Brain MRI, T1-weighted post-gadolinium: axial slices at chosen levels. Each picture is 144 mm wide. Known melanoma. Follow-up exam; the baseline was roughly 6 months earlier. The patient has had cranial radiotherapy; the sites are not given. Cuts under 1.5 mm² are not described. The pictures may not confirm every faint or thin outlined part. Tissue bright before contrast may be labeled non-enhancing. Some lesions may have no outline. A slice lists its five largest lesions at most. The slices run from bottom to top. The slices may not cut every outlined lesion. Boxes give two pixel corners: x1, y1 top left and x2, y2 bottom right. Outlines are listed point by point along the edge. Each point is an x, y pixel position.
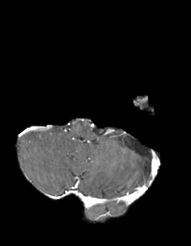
Slice 1: No metastasis is outlined at this level.
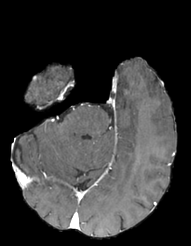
Slice 2: No metastasis recorded here.
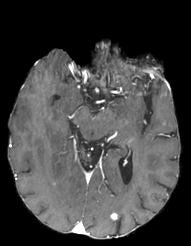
Slice 3: Poorly enhancing lesion in the right temporo-occipital region, 3 mm, box x1=52 y1=182 x2=56 y2=185; lesion in the left parieto-occipital region, 8 × 7 mm, outline 113,211 119,215 119,220 117,220 113,222 113,221 110,219 110,215.
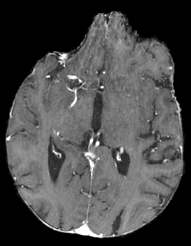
Slice 4: Enhancing metastasis in the left frontal lobe, 4 mm, box x1=168 y1=66 x2=173 y2=70.
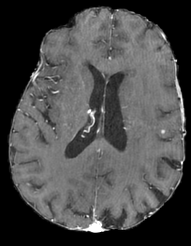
Slice 5: Enhancing metastasis in the left frontoparietal region, 5 mm, box x1=160 y1=129 x2=166 y2=134.
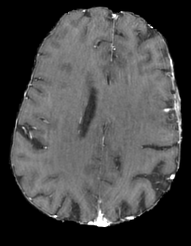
Slice 6: Enhancing tissue at the cavity margin in the left frontal lobe, 9 × 4 mm, outline 164,108 174,108 174,110 171,110 168,113 164,113 162,110; surgical cavity in the left frontal lobe, 8 × 6 mm; outline 171,100 172,103 170,104 170,105 172,106 172,108 167,108 168,106 168,105 165,102 164,101 169,101.
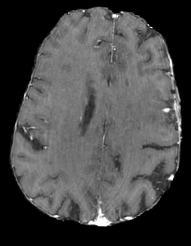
Slice 7: Faint lesion in the left parietal lobe, 2 mm, box x1=151 y1=197 x2=153 y2=199; enhancing tissue at the cavity margin in the left frontal lobe, 6 × 4 mm, outline 164,108 170,108 170,111 168,113 164,113 162,112 162,109; surgical cavity in the left frontal lobe, 7 × 4 mm; outline 163,100 166,100 167,101 168,101 171,100 172,103 171,103 169,105 166,103 164,103.
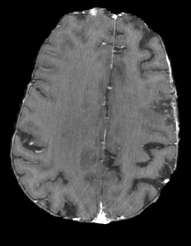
Slice 8: Faint lesion in the right parietal lobe, 4 mm, box x1=64 y1=200 x2=67 y2=204; metastasis in the right frontal region, 8 × 7 mm, outline 95,7 98,10 97,16 91,16 88,10; enhancement along the surgical cavity in the left frontal lobe, 2 mm, box x1=163 y1=103 x2=166 y2=105; surgical cavity in the left frontal lobe, 16 × 11 mm; outline 172,98 173,104 170,111 168,109 167,110 165,109 161,112 160,109 159,111 159,113 156,112 155,108 158,108 165,104 164,103 159,103 159,100 168,100; surgical cavity in the left frontal lobe, 6 × 4 mm; outline 169,117 171,120 171,124 166,122 166,119.
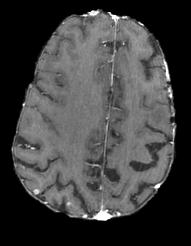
Slice 9: Enhancing nodule in the right parietal lobe, 6 × 5 mm, outline 34,189 39,189 39,194 33,194 32,190; enhancing metastasis in the right parietal lobe, 5 × 4 mm, outline 70,201 72,202 72,204 67,207 66,206 66,202; metastasis in the right frontal region, 11 × 6 mm, outline 92,8 99,10 100,13 99,13 97,16 90,16 86,13 87,10; surgical cavity in the left frontal lobe, 12 × 4 mm; outline 169,105 172,105 172,110 167,110 166,109 165,109 164,110 159,110 158,109 157,109 157,107 158,107 159,106 161,106 161,107 162,106 166,106 167,107.
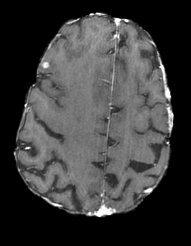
Slice 10: Enhancing nodule at the surface of the right frontal lobe, 8 × 6 mm, outline 41,61 47,61 51,67 44,70; metastatic lesion in the right frontal region, 7 × 4 mm, outline 93,9 94,10 96,10 96,12 95,13 93,13 91,15 88,15 87,14 87,11 90,11.
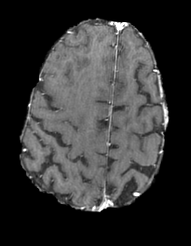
Slice 11: Poorly enhancing lesion at the surface of the right frontal lobe, 4 mm, box x1=40 y1=62 x2=44 y2=66.
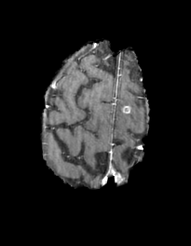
Slice 12: Enhancing lesion in the left frontal lobe, 9 × 8 mm, outline 125,105 132,107 128,116 122,113 121,106.
The exam shows ten outlined metastases, 1.3 mL in all. The largest by volume, 11 × 7 mm, is in the right frontal region. Surgical cavity in the left frontal lobe, 16 × 11 mm, with 0.11 mL of enhancing tissue at its margin. Surgical cavity in the left frontal lobe, 10 × 8 mm, with no outlined tumor touching it.